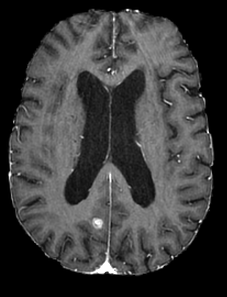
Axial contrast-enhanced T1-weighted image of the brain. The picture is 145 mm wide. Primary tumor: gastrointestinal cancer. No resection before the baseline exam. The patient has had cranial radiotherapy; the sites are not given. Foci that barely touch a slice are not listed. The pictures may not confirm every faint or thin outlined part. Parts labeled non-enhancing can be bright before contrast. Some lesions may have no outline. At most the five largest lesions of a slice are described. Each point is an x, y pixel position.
An enhancing metastasis, 9 × 8 mm, lies in the right parietal lobe. In the picture: (97, 223).